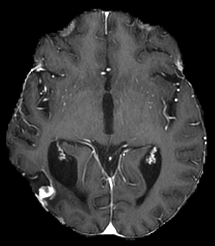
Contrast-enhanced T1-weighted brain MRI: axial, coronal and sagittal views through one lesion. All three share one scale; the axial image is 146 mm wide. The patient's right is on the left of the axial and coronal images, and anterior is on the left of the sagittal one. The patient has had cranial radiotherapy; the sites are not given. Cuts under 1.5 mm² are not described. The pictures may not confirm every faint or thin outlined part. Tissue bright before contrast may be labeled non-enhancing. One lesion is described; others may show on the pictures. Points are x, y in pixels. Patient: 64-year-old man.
Axial: 25 × 18 mm in two parts, parts at (31, 178) and (44, 192).
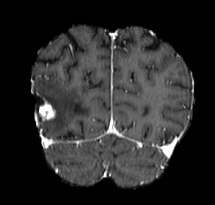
Coronal: 19 × 12 mm, (46, 111).
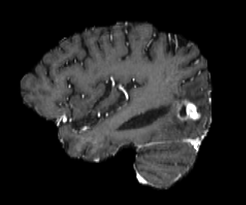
Sagittal: 20 × 16 mm, (192, 111).
There is enhancement along the surgical cavity in the right cerebral hemisphere. It extends over 25 mm in the axial plane and 21 mm in height; volume 1.5 mL.